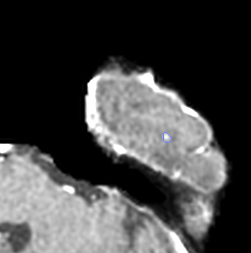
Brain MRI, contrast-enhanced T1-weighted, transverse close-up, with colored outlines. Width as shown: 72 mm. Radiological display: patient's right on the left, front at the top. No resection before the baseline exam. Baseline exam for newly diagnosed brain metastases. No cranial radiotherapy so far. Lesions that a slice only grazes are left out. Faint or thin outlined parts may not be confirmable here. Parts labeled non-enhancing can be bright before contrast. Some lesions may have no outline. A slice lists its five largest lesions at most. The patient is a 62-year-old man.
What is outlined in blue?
An enhancing metastasis, 3 mm, lies in the left temporal region.